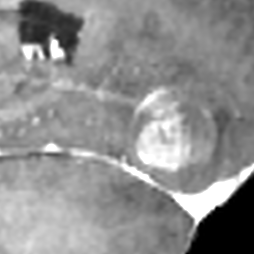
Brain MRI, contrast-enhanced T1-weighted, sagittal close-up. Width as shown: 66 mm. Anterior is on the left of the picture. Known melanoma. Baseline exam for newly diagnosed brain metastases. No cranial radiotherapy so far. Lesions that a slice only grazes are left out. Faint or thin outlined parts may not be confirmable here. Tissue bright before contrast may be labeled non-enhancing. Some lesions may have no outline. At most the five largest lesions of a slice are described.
There is an enhancing lesion in the left cerebral hemisphere, measuring 25 × 22 mm. It is partly non-enhancing.